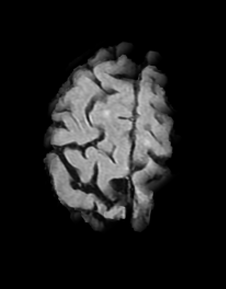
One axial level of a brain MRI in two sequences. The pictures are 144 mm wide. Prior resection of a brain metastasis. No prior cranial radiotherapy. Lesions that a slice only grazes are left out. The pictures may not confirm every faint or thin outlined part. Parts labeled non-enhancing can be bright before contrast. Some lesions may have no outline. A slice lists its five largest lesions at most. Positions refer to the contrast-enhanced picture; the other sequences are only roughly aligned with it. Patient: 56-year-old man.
T2 FLAIR image.
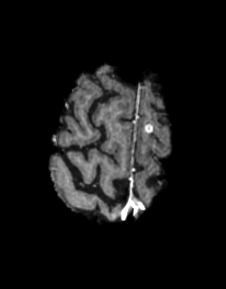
T1-weighted post-gadolinium image.
- In the left frontal lobe there is a metastasis, 7 × 7 mm.